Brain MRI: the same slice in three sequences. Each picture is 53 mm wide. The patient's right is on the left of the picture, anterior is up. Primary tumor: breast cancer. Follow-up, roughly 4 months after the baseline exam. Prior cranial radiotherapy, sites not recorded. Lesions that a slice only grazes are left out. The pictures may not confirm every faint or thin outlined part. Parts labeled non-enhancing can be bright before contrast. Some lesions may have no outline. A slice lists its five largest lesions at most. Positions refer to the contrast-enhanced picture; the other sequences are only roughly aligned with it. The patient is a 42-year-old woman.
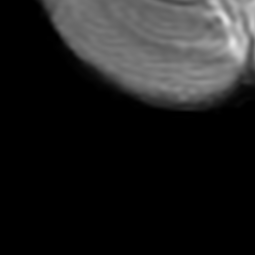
T2-weighted image.
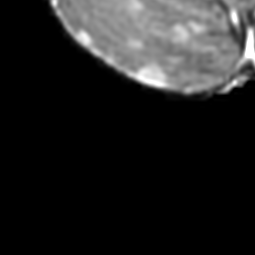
Contrast-enhanced T1-weighted image.
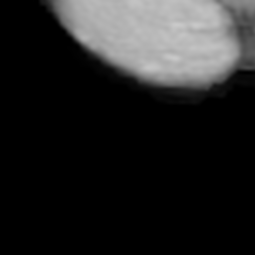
Unenhanced T1-weighted image.
- In the right cerebellar hemisphere there is a metastasis, 3 mm.
- In the right cerebellar hemisphere there is an enhancing lesion, 3 mm.
- An enhancing metastasis in the right cerebellar hemisphere measures 7 × 4 mm.
- An enhancing metastasis in the right cerebellar hemisphere measures 3 mm.